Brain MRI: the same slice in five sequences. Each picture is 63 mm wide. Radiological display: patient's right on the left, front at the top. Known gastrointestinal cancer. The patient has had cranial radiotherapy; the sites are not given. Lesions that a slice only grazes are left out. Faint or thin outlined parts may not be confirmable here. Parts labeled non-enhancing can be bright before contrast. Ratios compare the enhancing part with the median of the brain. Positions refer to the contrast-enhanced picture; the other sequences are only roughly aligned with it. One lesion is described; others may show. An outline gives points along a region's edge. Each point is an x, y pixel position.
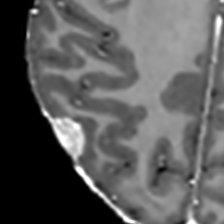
Post-contrast T1-weighted image.
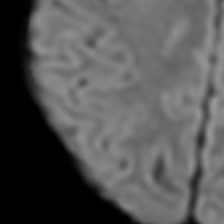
Diffusion-weighted image.
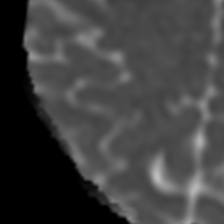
ADC map.
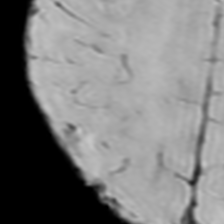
Susceptibility-weighted image.
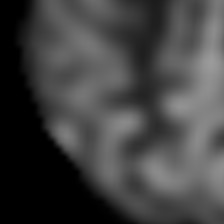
ASL perfusion image.
Findings: A metastasis, 17 × 8 mm, lies in the right parieto-occipital region. In the picture: outline 45,111 55,117 70,116 84,127 84,152 78,161 71,159 55,137. The ADC of the enhancing part is about 1.1 times that of brain. There is no marked susceptibility signal loss in it. The ASL signal of the enhancing part is about 1.6 times that of brain.